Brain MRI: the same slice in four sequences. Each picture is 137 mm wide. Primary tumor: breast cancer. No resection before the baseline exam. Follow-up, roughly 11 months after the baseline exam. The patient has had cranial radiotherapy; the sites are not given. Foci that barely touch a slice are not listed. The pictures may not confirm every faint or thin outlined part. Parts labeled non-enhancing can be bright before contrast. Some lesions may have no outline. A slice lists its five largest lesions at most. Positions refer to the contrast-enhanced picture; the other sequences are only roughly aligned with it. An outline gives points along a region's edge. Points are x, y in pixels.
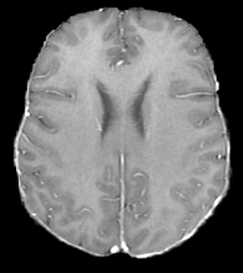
Post-contrast T1-weighted image.
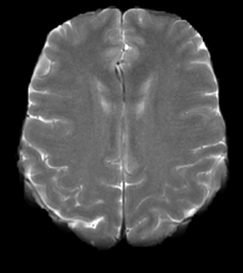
T2-weighted image.
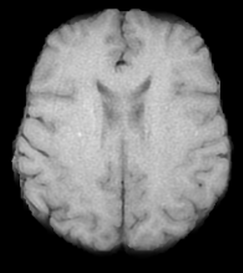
Pre-contrast T1-weighted image.
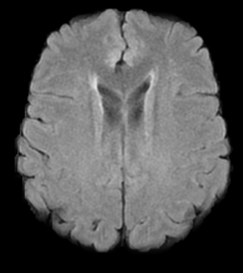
FLAIR image.
- Two metastases lie at this level.
- A thin, surface-based enhancing metastasis over the right cerebral hemisphere measures 131 mm from end to end in three parts. Position: parts at outline 28,80 30,80 30,95 29,96 30,107 28,109 28,112 30,114 26,120 24,125 24,129 21,133 21,137 17,144 17,148 19,151 19,166 21,172 20,180 15,166 15,138 21,126 21,121 25,114 25,107 26,106 25,95 27,90 27,81 and (35, 216) and outline 52,30 55,30 55,32 50,36 49,39 47,41 47,45 44,46 43,42 46,39 47,35 51,32.
- A sheet-like enhancing lesion, 102 mm long and up to 4 mm thick, lies over the left cerebral hemisphere. Location in the picture: outline 218,95 219,105 227,128 227,137 230,144 228,193 212,211 210,217 206,219 196,232 181,245 170,248 163,254 154,254 151,257 138,259 136,255 160,251 182,238 184,233 190,231 198,223 204,213 210,209 210,203 217,198 225,185 226,157 228,155 226,152 224,128 216,111 215,100.